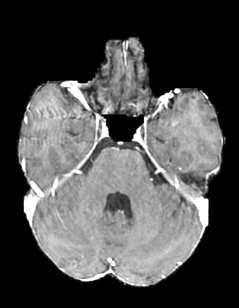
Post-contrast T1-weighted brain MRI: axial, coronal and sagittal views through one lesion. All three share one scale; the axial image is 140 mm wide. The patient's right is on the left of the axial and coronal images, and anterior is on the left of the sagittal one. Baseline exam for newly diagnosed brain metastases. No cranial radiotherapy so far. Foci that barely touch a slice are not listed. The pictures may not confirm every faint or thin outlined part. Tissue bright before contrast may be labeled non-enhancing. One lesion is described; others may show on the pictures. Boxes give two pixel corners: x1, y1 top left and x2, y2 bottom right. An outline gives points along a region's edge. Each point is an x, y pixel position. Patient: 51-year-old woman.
Axial: 6 × 4 mm in two parts, faint, parts at outline 69,266 71,267 72,267 71,269 69,269 and outline 72,260 76,260 76,262 77,263 76,268 74,268 75,265 74,264 73,264 72,265 70,264.
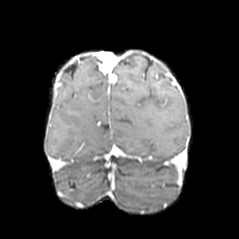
Coronal: 8 × 8 mm in two parts, faint, parts at box x1=69 y1=188 x2=74 y2=192 and box x1=70 y1=179 x2=76 y2=182.
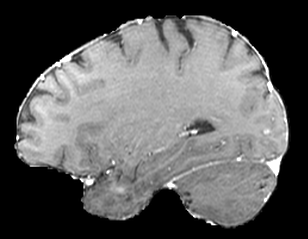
Sagittal: 9 × 7 mm in three parts, faint, parts at outline 258,181 261,184 257,185 and outline 267,186 266,192 259,192 259,190 265,188 and outline 261,180 264,180 265,182 262,182.
Findings: The images show an enhancing lesion in the right cerebellar hemisphere. Overall size: 6 × 4 mm axially, 8 mm craniocaudally; volume 0.06 mL.